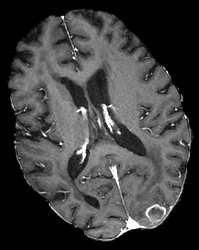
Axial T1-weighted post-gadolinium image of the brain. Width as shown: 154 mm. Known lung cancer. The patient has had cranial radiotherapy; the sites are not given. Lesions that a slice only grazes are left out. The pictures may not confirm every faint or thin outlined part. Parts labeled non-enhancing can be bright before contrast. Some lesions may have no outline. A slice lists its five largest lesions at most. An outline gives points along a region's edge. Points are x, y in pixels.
A centrally non-enhancing metastasis, 17 × 16 mm, lies in the left occipital lobe. It enhances as a rim around a non-enhancing center. In the picture: outline 154,203 159,203 161,206 166,208 166,216 159,223 149,222 145,216 146,208.